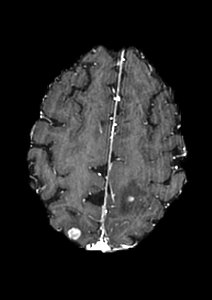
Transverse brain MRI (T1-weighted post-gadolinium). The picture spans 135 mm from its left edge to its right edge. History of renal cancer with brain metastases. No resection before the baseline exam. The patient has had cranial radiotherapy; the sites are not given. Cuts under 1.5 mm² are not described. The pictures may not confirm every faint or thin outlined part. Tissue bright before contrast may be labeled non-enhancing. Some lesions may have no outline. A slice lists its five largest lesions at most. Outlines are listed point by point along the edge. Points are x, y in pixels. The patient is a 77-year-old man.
Two lesions are outlined on this slice. In the right parietal lobe there is an enhancing nodule, 10 × 9 mm. In the picture: outline (72, 227) (79, 228) (82, 232) (82, 235) (78, 240) (72, 240) (68, 238) (68, 229). A metastasis, 5 × 5 mm, lies in the left frontoparietal region. Location in the picture: outline (130, 195) (135, 197) (133, 202) (127, 200).